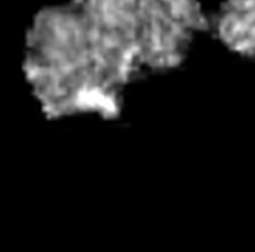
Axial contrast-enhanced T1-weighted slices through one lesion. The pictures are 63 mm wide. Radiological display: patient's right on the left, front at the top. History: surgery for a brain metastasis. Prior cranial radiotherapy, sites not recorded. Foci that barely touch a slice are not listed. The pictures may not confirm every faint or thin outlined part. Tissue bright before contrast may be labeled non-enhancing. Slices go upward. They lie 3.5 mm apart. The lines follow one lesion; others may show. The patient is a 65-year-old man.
Slice 1: the lesion has no outline here.
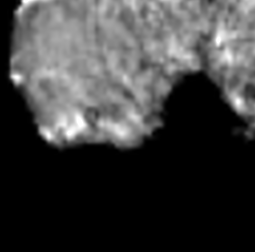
Slice 2: 12 × 4 mm in two parts.
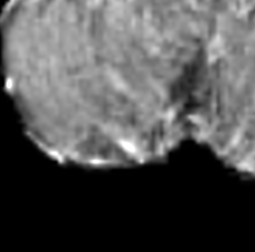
Slice 3: 19 mm long and up to 4 mm thick.
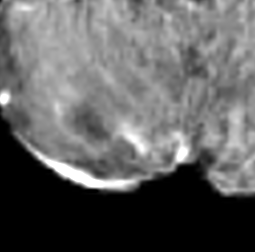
Slice 4: 31 × 14 mm in two parts.
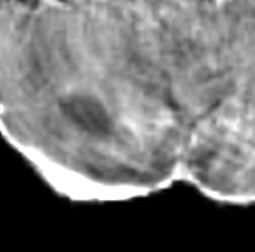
Slice 5: 29 × 17 mm in three parts.
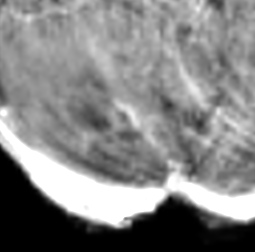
Slice 6: 26 × 14 mm in three parts.
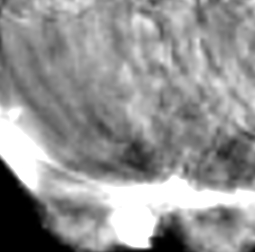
Slice 7: 22 × 16 mm in three parts.
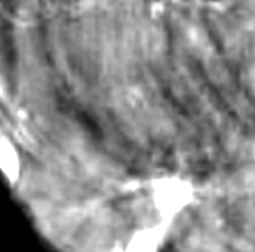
Slice 8: 6 × 5 mm.
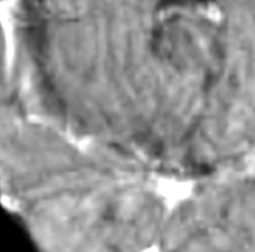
Slice 9: the lesion has no outline here.
- There is enhancement along the surgical cavity in the right cerebellar hemisphere.
- It extends over 31 mm in the axial plane and 24 mm in height; volume 1.9 mL.